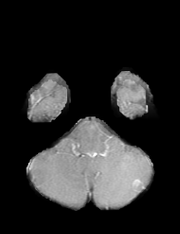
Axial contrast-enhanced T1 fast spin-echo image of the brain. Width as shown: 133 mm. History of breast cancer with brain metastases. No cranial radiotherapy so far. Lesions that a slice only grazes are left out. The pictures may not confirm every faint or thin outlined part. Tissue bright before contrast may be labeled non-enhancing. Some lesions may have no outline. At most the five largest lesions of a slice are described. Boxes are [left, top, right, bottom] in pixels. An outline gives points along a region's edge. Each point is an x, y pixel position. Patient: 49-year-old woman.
{"lesion 1": "lesion in the brainstem, 3 mm, faint; box [92, 124, 94, 128]", "lesion 2": "faint lesion in the left cerebellar hemisphere, 6 × 5 mm; outline 134,179 139,179 141,180 141,183 139,185 136,185 134,183"}